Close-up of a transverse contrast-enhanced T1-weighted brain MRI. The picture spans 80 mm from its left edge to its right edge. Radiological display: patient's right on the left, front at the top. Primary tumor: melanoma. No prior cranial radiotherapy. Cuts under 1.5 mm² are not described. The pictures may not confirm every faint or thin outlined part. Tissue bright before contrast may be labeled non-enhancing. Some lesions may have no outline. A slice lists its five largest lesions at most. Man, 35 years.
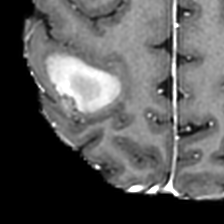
There is a metastasis in the right frontoparietal region, measuring 30 × 19 mm. It has a part labeled non-enhancing.